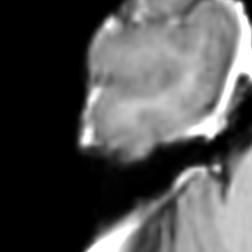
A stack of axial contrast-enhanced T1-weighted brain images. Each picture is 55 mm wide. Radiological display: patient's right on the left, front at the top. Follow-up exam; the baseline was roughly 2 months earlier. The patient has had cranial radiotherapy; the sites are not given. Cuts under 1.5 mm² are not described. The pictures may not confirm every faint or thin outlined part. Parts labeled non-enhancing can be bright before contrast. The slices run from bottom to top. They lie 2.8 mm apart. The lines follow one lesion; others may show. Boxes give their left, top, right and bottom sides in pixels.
Slice 1: the lesion has no outline here.
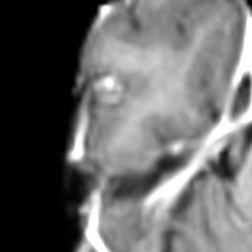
Slice 2: 18 × 14 mm in three parts, with a part labeled non-enhancing, parts at box left=91, top=75, right=123, bottom=101 and box left=97, top=43, right=149, bottom=72 and box left=123, top=95, right=148, bottom=119.
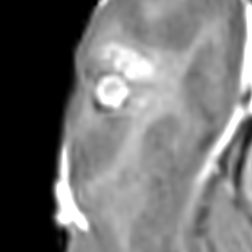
Slice 3: 23 × 20 mm, with a part labeled non-enhancing, box left=81, top=30, right=161, bottom=129.
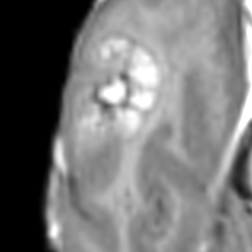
Slice 4: 27 × 20 mm, with a part labeled non-enhancing, box left=72, top=34, right=162, bottom=149.
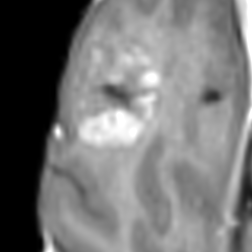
Slice 5: 26 × 20 mm, with a part labeled non-enhancing, box left=72, top=37, right=158, bottom=149.
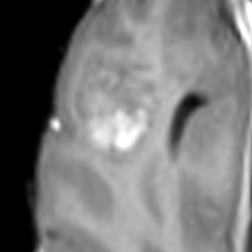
Slice 6: 26 × 21 mm, with a part labeled non-enhancing, box left=69, top=46, right=158, bottom=155.
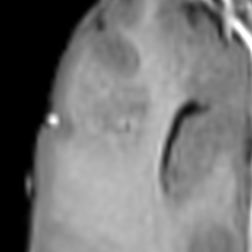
Slice 7: 16 × 10 mm, with a part labeled non-enhancing, box left=88, top=94, right=147, bottom=158.
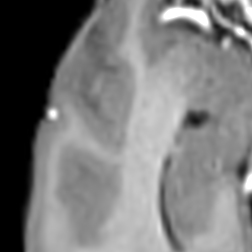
Slice 8: 8 × 6 mm, with a part labeled non-enhancing, box left=123, top=110, right=146, bottom=144.
- The images show a metastasis in the right temporal lobe.
- Overall size: 27 × 20 mm axially, 20 mm craniocaudally; volume 4.5 mL.
- The part labeled non-enhancing makes up 100% of its volume.